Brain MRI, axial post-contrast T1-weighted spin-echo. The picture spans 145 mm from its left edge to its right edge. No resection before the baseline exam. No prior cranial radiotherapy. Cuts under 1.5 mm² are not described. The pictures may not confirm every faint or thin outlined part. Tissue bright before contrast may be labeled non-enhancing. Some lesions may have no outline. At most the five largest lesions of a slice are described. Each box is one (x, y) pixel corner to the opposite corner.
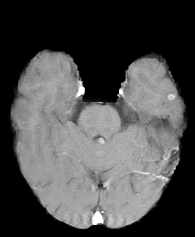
{"lesions on this slice": 2, "lesion 1": "poorly enhancing lesion near the midline, 7 × 5 mm; box (98, 137) to (106, 145)", "lesion 2": "enhancing lesion in the left temporal lobe, 8 × 6 mm; box (166, 92) to (176, 101)"}